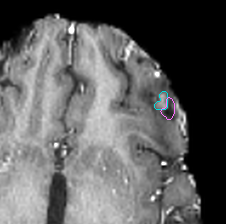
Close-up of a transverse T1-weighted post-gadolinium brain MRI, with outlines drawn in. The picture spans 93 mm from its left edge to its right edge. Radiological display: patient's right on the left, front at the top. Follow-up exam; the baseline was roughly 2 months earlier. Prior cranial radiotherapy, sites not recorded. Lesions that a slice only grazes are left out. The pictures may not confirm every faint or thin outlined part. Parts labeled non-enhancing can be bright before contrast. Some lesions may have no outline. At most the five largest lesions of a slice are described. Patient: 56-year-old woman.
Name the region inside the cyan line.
Enhancement along the surgical cavity in the left frontal lobe measures 8 × 5 mm.
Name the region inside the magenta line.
Postoperative cavity in the left frontal lobe, 9 × 6 mm.